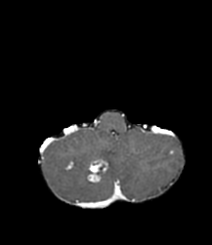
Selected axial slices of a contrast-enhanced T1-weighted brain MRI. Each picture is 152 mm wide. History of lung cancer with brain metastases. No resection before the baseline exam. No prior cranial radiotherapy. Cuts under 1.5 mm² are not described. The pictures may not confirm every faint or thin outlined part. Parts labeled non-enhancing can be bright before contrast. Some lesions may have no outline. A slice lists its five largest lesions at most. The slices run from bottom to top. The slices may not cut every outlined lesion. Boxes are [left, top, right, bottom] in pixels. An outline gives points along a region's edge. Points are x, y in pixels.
Slice 1: Enhancing nodule in the right cerebellar hemisphere, 9 × 6 mm, box [65, 160, 74, 171]; enhancing lesion in the medial cerebellum, mostly on the right, 20 × 15 mm, box [87, 158, 109, 184]; enhancing nodule in the left cerebellar hemisphere, 4 mm, box [169, 149, 174, 154].
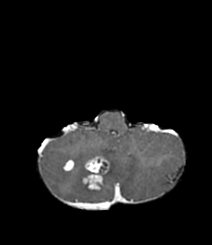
Slice 2: Metastasis in the right cerebellar hemisphere, 11 × 8 mm, box [63, 159, 75, 172]; enhancing lesion in the medial cerebellum, mostly on the right, 26 × 18 mm, box [82, 155, 109, 191].
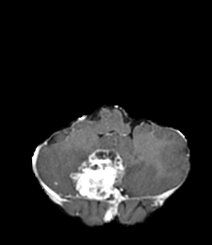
Slice 3: Enhancing lesion in the right cerebellar hemisphere, 4 mm, box [54, 182, 59, 186]; enhancing metastasis in the medial cerebellum, mostly on the right, 42 × 38 mm, box [69, 148, 126, 200].
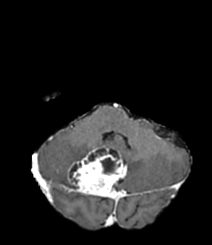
Slice 4: Enhancing metastasis in the medial cerebellum, mostly on the right, 44 × 36 mm, box [67, 146, 127, 196].
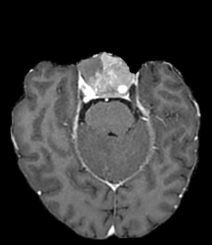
Slice 5: Lesion in the medial cerebellum, mostly on the right, 8 × 5 mm, box [104, 167, 111, 177]; enhancing lesion in the left occipital lobe, 4 mm, box [173, 205, 178, 208].
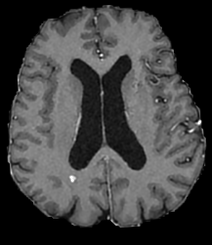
Slice 6: Metastasis in the right parietal lobe, 6 × 5 mm, box [68, 175, 76, 183].
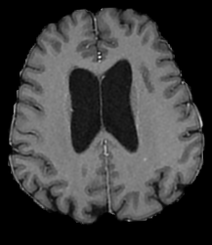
Slice 7: Lesion in the left frontoparietal region, 4 mm, box [143, 157, 147, 162].
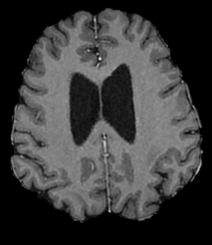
Slice 8: Metastasis in the left parietal lobe, 3 mm, box [140, 207, 143, 211].
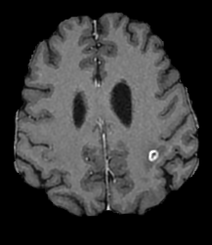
Slice 9: Enhancing nodule in the left frontoparietal region, 10 × 8 mm, box [148, 149, 159, 162].
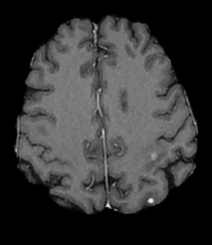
Slice 10: Enhancing metastasis in the left parietal lobe, 5 mm, box [148, 197, 154, 203]; faint lesion in the left frontoparietal region, 5 × 5 mm, box [151, 153, 157, 160].
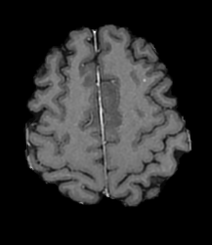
Slice 11: Metastasis in the left frontal lobe, 3 mm, box [143, 79, 147, 82].
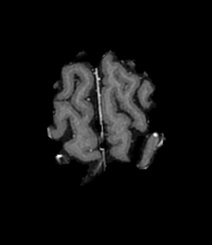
Slice 12: Metastasis in the left frontal region, 4 mm, box [153, 133, 158, 138].
Outlined metastases on these slices: 12. The largest by volume, 44 × 36 mm, is in the medial cerebellum, mostly on the right.